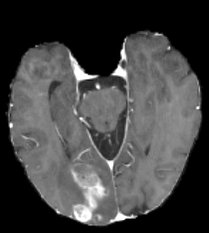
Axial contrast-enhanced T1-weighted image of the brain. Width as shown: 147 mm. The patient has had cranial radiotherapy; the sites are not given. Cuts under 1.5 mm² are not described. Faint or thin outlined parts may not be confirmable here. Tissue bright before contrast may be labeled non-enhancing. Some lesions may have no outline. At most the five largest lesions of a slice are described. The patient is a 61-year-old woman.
In the right parieto-occipital region there is an enhancing metastasis, 46 × 29 mm. It has a part labeled non-enhancing.